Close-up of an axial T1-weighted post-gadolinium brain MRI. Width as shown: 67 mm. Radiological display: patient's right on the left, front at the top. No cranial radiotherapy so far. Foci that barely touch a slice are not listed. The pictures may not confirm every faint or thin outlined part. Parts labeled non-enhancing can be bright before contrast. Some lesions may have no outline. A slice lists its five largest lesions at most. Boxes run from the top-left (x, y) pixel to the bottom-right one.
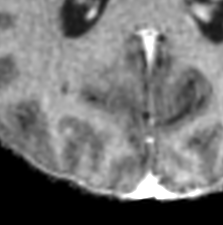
There is a poorly enhancing lesion in the right parieto-occipital region, measuring 3 mm. Location in the picture: box (63, 128) to (72, 135).